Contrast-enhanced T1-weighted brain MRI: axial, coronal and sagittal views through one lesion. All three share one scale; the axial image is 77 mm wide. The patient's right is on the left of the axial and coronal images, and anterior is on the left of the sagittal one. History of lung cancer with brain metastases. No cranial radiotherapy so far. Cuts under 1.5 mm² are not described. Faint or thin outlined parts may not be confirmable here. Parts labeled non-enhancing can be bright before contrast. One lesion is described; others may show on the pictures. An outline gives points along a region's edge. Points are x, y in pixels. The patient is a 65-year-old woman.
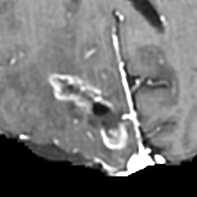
Axial: 41 × 16 mm in two parts, parts at outline (53, 73) (81, 76) (89, 85) (99, 89) (102, 97) (114, 106) (109, 107) (103, 103) (96, 103) (86, 93) (82, 96) (87, 98) (91, 104) (90, 111) (80, 110) (72, 103) (60, 103) (54, 97) (53, 90) (48, 83) (48, 77), with a gap at outline (55, 78) (68, 79) (72, 85) (79, 85) (79, 93) (67, 96) (64, 94) (60, 95) (61, 85) (57, 80) (54, 81) and outline (119, 123) (126, 124) (128, 146) (123, 151) (110, 151) (101, 141) (99, 130) (100, 128) (115, 130).
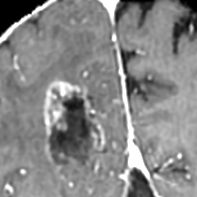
Coronal: 24 × 16 mm in two parts, parts at outline (57, 78) (67, 78) (76, 85) (81, 85) (82, 91) (78, 93) (75, 89) (73, 92) (61, 96) (57, 87) (52, 90) (52, 93) (56, 96) (52, 100) (52, 102) (53, 103) (58, 99) (63, 100) (61, 103) (64, 107) (64, 115) (58, 121) (64, 127) (57, 130) (53, 125) (52, 135) (48, 137) (46, 135) (46, 126) (42, 121) (42, 103) (46, 96) (47, 87) and outline (82, 94) (86, 94) (87, 97) (86, 98) (80, 98) (79, 96).
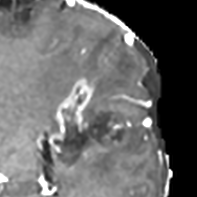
Sagittal: 33 mm long and up to 9 mm thick, outline (80, 78) (97, 79) (94, 96) (85, 113) (85, 129) (81, 131) (78, 129) (75, 108) (63, 110) (62, 113) (71, 116) (71, 120) (64, 125) (67, 131) (64, 133) (64, 138) (54, 141) (55, 144) (60, 144) (60, 153) (53, 151) (49, 144) (50, 135) (58, 130) (55, 114) (58, 104) (69, 94) (71, 87).
Findings: The images show enhancement along the surgical cavity in the right frontoparietal region. It extends over 41 mm in the axial plane and 37 mm in height; volume 4.0 mL.